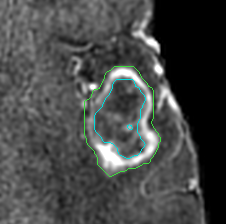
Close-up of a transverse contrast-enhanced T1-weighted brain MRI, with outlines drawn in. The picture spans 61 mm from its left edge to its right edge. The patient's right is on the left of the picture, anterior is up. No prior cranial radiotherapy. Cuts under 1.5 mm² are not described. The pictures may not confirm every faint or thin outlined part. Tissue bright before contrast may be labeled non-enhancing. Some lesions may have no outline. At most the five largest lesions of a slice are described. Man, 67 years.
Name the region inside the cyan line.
The non-enhancing core, 21 × 15 mm.
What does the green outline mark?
A ring-enhancing lesion, 30 × 22 mm, lies in the left cerebral hemisphere. It is ring-enhancing.